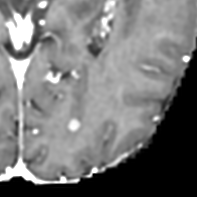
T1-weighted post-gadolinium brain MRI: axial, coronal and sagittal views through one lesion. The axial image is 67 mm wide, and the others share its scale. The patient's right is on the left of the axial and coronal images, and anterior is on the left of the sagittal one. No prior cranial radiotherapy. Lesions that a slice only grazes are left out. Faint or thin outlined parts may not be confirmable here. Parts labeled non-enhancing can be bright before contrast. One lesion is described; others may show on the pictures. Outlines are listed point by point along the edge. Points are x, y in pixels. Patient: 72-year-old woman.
Axial: 5 × 5 mm, outline 73,116 82,122 82,127 71,132 68,130 68,122.
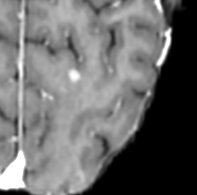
Coronal: 6 × 5 mm, outline 70,67 84,74 76,85 67,80.
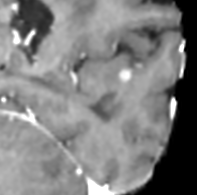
Sagittal: 6 × 5 mm, outline 122,68 130,68 132,71 129,84 119,81 118,74.
{"lesion": "enhancing metastasis in the left parieto-occipital region", "size": "5 × 5 mm axial, 6 mm high, 0.06 mL"}